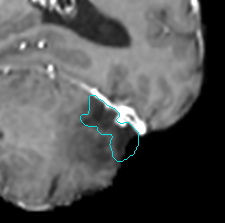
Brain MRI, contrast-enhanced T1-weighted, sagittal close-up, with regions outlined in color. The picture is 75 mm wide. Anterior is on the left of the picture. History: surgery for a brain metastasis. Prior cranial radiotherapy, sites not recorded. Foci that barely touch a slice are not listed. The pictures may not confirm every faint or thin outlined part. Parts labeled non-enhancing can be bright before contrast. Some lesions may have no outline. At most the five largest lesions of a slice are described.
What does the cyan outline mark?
There is a surgical cavity in the left cerebellar hemisphere, 24 × 14 mm on this slice.